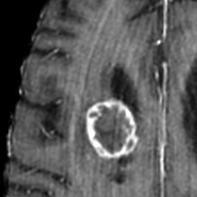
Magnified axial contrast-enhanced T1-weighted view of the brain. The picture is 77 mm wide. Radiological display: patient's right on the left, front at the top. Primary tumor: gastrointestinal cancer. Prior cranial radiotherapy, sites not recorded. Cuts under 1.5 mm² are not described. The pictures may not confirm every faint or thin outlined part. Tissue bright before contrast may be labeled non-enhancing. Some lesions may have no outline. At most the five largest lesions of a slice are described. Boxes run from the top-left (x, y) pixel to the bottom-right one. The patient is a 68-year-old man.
Findings: A centrally non-enhancing metastasis in the right cerebral hemisphere measures 24 × 22 mm. It enhances as a rim around a non-enhancing center. Location in the picture: box (85, 98) to (139, 160).
Impression: Ring-enhancing metastasis in the right cerebral hemisphere.